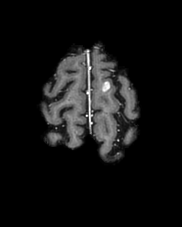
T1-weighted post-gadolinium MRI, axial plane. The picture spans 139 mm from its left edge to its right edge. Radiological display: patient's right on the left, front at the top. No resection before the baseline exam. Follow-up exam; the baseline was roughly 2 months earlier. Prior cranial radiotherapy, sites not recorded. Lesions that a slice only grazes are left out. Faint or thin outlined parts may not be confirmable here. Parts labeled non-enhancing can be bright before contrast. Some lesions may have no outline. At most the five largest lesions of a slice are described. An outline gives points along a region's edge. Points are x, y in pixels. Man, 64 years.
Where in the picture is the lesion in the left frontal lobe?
Outline 105,81 110,82 110,89 108,92 103,93 101,91 101,86.
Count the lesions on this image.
One: 10 × 7 mm in the left frontal lobe.